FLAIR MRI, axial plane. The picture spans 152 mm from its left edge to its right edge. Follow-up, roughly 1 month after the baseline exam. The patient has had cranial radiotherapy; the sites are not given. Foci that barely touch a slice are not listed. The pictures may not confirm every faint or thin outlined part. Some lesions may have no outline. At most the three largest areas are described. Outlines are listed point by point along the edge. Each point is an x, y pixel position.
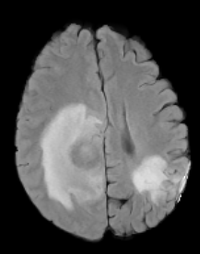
- A lesion of 24 × 24 mm in the right cerebral hemisphere has surrounding bright signal, in keeping with edema, over 81 × 55 mm. Extent of the bright signal: outline 72,104 86,105 102,119 100,144 89,139 75,143 69,149 69,156 81,169 98,159 104,169 104,192 93,203 79,206 75,202 74,209 68,210 47,193 40,139 51,118 64,106.
- An area of bright signal 38 × 37 mm across, edema or treatment change, touches no outlined lesion on this slice. Extent of the bright signal: outline 154,155 166,160 173,174 181,178 175,196 168,196 159,204 154,204 146,193 138,193 132,182 133,170 141,165 145,157.